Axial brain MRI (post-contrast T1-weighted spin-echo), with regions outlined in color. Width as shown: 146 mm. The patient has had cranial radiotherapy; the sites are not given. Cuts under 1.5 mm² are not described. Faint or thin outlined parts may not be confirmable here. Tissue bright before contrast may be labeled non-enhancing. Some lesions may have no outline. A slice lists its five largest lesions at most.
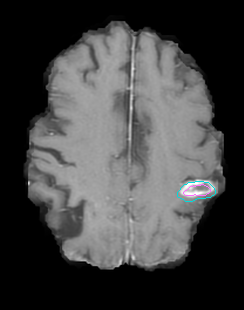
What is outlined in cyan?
There is an enhancing metastasis in the left frontoparietal region, measuring 22 × 11 mm. A rim of enhancement surrounds a non-enhancing core.
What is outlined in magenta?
The non-enhancing core, 16 × 7 mm.